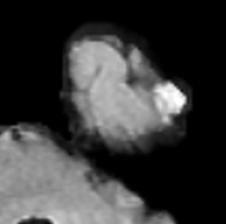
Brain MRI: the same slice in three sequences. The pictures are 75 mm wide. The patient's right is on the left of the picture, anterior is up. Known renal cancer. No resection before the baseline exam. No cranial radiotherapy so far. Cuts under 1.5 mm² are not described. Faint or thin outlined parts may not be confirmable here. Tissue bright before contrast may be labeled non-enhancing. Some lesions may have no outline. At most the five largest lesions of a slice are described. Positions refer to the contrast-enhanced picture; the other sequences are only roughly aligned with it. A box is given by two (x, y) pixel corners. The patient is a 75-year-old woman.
FLAIR image.
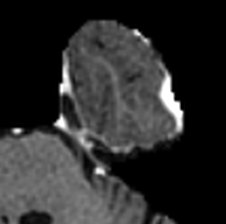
T1-weighted post-gadolinium image.
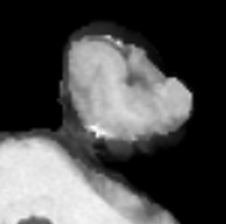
Pre-contrast T1-weighted image.
Over the left temporal region there is a thin, surface-based enhancing metastasis, 23 mm long and up to 6 mm thick. In the picture: box (159, 65)-(183, 132).